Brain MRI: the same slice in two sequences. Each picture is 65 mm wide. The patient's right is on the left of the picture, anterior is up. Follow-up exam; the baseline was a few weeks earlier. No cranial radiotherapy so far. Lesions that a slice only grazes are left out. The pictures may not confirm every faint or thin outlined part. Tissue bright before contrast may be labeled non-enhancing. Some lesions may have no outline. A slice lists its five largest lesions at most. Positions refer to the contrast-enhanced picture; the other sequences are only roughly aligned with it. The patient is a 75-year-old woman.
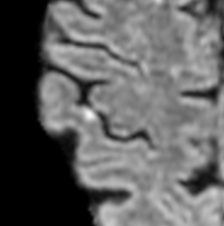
FLAIR image.
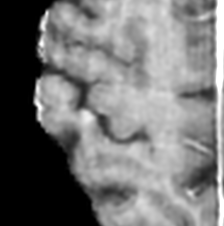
T1-weighted post-gadolinium image.
{"lesion 1": "enhancing nodule in the right frontoparietal region, 5 × 4 mm"}